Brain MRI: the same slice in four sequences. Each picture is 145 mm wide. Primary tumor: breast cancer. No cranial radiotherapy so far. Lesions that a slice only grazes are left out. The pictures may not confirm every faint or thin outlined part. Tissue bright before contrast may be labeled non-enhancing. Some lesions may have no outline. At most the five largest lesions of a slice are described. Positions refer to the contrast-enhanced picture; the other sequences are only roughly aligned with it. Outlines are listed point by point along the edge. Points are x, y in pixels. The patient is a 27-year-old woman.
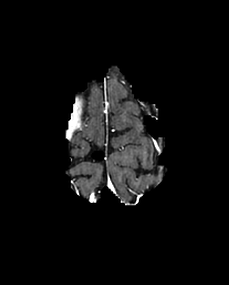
Contrast-enhanced T1-weighted image.
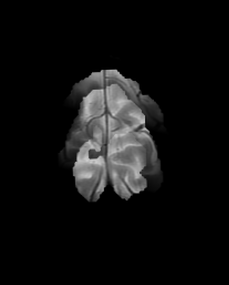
T2-weighted image.
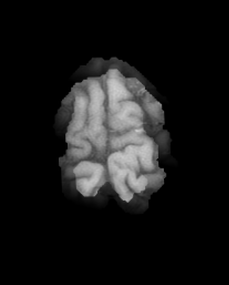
Unenhanced T1-weighted image.
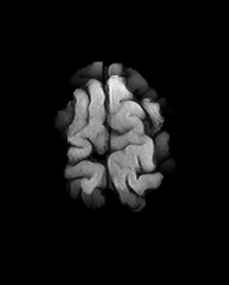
FLAIR image.
A sheet-like enhancing lesion over the right frontal region measures 29 × 9 mm. Position: outline (76, 95) (80, 97) (83, 102) (82, 106) (83, 113) (80, 117) (81, 127) (74, 132) (71, 140) (68, 140) (66, 138) (66, 130) (69, 127) (69, 120) (71, 118) (71, 113) (73, 112) (73, 104) (75, 102).